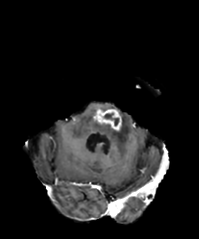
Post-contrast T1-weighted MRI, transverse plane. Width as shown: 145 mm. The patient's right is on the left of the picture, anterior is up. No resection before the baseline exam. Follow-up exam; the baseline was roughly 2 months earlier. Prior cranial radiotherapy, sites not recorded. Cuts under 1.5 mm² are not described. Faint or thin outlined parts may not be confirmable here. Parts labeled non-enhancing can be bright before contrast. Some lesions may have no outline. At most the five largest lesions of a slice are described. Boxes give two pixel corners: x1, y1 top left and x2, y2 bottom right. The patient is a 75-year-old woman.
{"lesions on this slice": 2, "lesion 1": "metastasis in the brainstem, 23 × 18 mm, non-enhancing center; box x1=93 y1=108 x2=122 y2=131", "lesion 2": "enhancing metastasis in the left cerebellar hemisphere, 6 × 5 mm; box x1=139 y1=167 x2=147 y2=174"}